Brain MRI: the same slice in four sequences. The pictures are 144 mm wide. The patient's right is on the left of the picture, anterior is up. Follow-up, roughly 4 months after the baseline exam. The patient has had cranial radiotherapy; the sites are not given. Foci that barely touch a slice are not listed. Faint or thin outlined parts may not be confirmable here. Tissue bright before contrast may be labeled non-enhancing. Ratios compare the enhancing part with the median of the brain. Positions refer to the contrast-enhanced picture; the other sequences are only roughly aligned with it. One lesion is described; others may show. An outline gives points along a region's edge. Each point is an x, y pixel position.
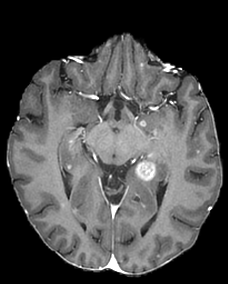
Post-contrast T1-weighted image.
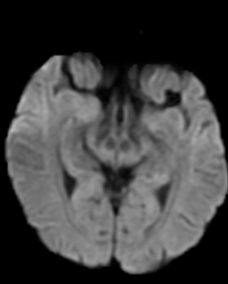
Diffusion-weighted image.
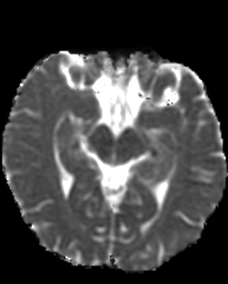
ADC map.
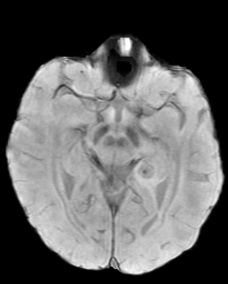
Susceptibility-weighted image.
In the left cerebral hemisphere there is an enhancing metastasis, 14 × 13 mm. Location in the picture: outline (142, 161) (150, 161) (156, 165) (156, 176) (150, 181) (143, 181) (135, 174) (138, 163). The ADC of the enhancing part is about 1.2 times that of brain. There is no marked susceptibility signal loss in it.